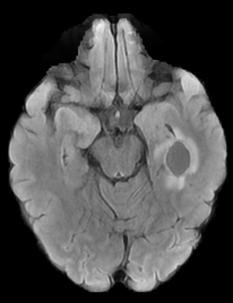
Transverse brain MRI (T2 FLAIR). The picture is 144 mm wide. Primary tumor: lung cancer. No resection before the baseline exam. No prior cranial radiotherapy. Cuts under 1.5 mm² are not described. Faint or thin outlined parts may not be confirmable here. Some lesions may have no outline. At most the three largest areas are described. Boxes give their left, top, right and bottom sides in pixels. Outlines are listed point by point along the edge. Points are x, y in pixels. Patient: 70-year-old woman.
Findings: Bright signal of 29 × 11 mm, in keeping with edema, borders a 23 × 19 mm lesion in the left temporal lobe. Extent of the bright signal: outline (177, 129) (181, 130) (188, 138) (190, 138) (198, 149) (197, 150) (198, 170) (193, 174) (188, 174) (191, 164) (190, 152) (185, 148) (184, 144) (180, 140) (177, 140) (176, 135) (174, 133). A further patch of bright signal, 14 × 11 mm, borders the same lesion. Extent of the bright signal: box left=165, top=176, right=187, bottom=189. A further patch of bright signal, 16 × 8 mm, borders the same lesion. Extent of the bright signal: outline (169, 140) (174, 140) (174, 143) (170, 145) (162, 153) (162, 162) (160, 162) (155, 158) (154, 150) (156, 147) (163, 145).
Impression: Perilesional edema.